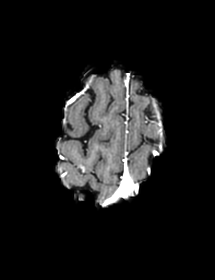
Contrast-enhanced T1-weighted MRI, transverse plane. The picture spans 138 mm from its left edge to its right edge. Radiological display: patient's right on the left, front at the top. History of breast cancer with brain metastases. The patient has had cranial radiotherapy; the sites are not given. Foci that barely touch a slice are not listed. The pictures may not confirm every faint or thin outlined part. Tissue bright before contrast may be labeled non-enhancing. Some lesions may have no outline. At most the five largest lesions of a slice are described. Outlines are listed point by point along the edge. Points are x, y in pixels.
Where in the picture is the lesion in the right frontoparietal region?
Outline 80,165 85,166 85,172 83,173 80,169.
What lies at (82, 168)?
An enhancing lesion, 6 × 4 mm, lies in the right frontoparietal region.